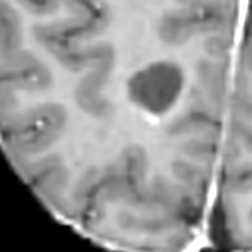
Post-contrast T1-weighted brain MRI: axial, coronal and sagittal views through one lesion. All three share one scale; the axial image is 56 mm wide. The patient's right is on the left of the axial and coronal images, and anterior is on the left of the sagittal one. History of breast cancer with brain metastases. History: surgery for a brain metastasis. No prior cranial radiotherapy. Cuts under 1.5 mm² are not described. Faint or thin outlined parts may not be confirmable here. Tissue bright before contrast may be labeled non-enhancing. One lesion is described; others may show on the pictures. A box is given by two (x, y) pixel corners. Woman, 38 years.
Axial: 5 × 2 mm, faint, box (138, 59)-(160, 71).
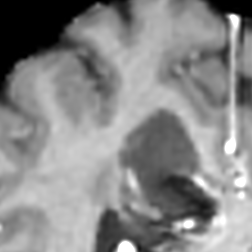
Coronal: 4 mm, faint, box (137, 112)-(152, 126).
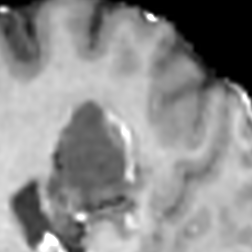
Sagittal: 3 mm, faint, box (62, 114)-(71, 128).
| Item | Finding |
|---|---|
| Lesion | enhancement along the surgical cavity in the right parietal lobe |
| Size | 5 mm in the axial plane and 4 mm in height, 0.02 mL |